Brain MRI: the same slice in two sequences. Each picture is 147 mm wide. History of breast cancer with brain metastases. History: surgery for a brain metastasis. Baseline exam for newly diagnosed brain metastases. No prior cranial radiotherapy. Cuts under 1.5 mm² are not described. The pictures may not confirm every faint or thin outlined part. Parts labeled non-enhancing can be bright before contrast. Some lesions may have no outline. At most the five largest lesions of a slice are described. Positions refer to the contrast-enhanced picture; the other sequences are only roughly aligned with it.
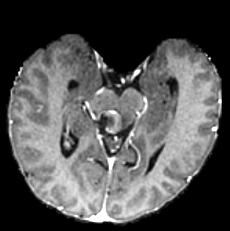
Post-contrast T1-weighted image.
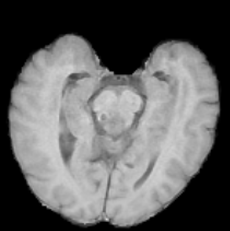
Pre-contrast T1-weighted image.
Findings: A resection cavity of 15 × 11 mm lies on the right. In the brainstem there is enhancing tissue at the cavity margin, 16 mm long and up to 6 mm thick. A small part of it does not enhance.
Impression: Enhancement along the surgical cavity in the brainstem.